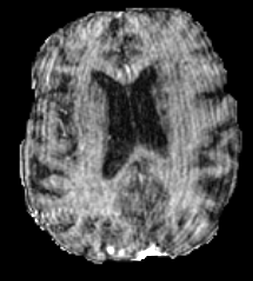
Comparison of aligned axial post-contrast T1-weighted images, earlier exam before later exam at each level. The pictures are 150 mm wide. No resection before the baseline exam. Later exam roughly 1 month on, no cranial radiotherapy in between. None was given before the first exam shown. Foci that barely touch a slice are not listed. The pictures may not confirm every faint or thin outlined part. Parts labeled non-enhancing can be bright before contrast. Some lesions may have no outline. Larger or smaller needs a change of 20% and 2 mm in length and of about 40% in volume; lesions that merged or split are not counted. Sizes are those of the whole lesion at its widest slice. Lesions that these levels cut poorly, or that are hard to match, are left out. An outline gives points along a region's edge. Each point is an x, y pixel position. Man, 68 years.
Level 1, earlier: no outline yet at the place of the later lesion.
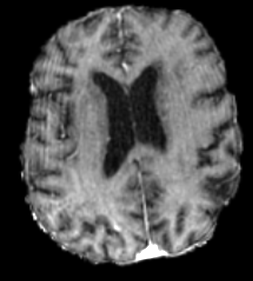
Level 1, later: the lesion in the right parietal lobe is new, measuring 9 mm, outline (113, 221) (117, 221) (118, 222) (118, 224) (123, 231) (122, 232) (118, 232) (114, 228) (114, 227) (112, 226) (112, 222).
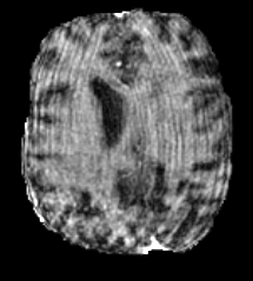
Level 2, earlier: no lesion outlined.
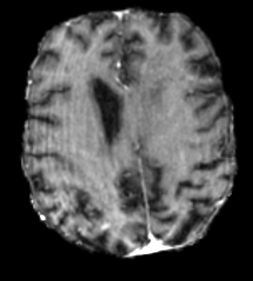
Level 2, later: the lesion in the right parietal lobe has newly appeared (8 mm), outline (104, 221) (110, 221) (111, 224) (107, 228) (107, 229) (101, 230) (100, 229) (100, 225) (101, 225).
- Among the lesions described: two new.